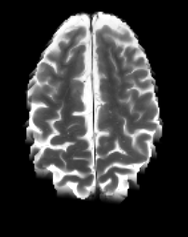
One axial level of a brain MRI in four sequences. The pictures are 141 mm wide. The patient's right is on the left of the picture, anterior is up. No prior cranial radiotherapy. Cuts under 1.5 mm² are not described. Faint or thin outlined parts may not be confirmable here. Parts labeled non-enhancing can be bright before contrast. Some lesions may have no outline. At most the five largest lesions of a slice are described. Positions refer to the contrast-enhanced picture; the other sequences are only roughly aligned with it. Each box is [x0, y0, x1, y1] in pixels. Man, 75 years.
T2-weighted image.
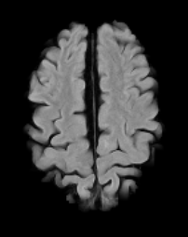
T2 FLAIR image.
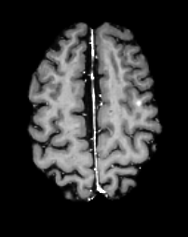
Post-contrast T1-weighted image.
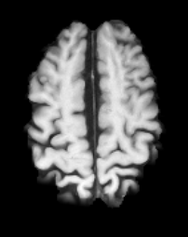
Unenhanced T1-weighted image.
In the left frontal lobe there is a metastasis, 6 × 5 mm. There is no edema around it at this level. Position: box [135, 100, 142, 106].